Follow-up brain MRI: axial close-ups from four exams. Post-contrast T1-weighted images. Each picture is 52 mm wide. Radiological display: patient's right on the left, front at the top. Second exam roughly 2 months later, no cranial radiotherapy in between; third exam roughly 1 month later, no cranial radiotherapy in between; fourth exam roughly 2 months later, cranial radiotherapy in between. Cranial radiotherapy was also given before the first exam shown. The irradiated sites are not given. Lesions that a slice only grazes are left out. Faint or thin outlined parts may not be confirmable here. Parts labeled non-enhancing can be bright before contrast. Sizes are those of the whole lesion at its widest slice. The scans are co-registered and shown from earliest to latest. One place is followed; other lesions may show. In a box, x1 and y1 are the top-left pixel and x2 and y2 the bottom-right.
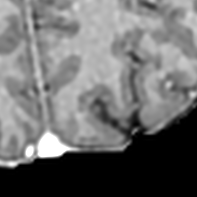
First exam: no lesion outlined at this place.
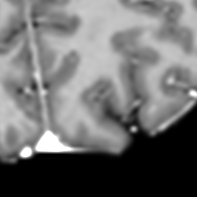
Second exam: no lesion outlined at this place.
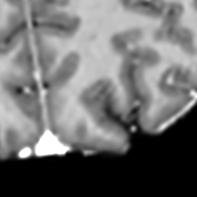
Third exam: no lesion outlined at this place.
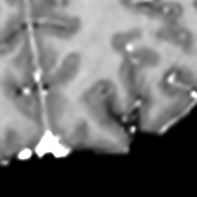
Fourth exam: 3 mm, 0.01 mL, box x1=124 y1=41 x2=135 y2=52.
{"lesion": "metastasis in the left parietal lobe", "second exam": "has no outline yet", "third exam": "has no outline yet", "fourth exam": "has newly appeared (3 mm)"}